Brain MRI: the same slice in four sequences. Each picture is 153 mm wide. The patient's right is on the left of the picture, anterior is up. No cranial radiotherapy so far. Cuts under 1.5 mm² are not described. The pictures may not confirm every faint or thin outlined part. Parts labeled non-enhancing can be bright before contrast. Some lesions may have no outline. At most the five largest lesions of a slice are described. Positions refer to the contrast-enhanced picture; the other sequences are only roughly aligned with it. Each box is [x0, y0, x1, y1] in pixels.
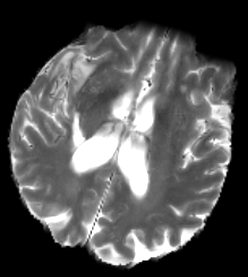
T2-weighted image.
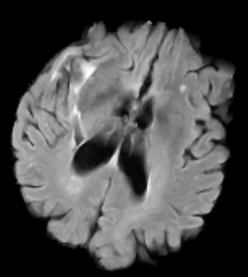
FLAIR image.
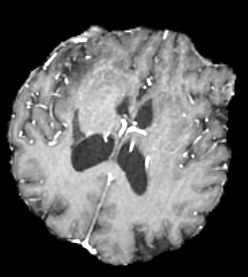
Contrast-enhanced T1-weighted image.
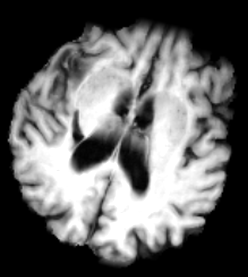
Pre-contrast T1-weighted image.
There is a surgical cavity in the right cerebral hemisphere, 20 × 13 mm on this slice. T2/FLAIR-bright signal of 46 × 19 mm, edema or treatment change, borders it. Position: box [57, 50, 80, 80]. Enhancement along the surgical cavity, 4 mm, lies in the right cerebral hemisphere. It lies within the bright signal around the cavity. Location in the picture: box [65, 62, 71, 66].